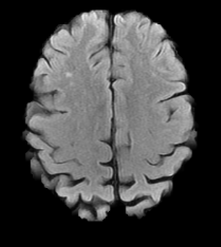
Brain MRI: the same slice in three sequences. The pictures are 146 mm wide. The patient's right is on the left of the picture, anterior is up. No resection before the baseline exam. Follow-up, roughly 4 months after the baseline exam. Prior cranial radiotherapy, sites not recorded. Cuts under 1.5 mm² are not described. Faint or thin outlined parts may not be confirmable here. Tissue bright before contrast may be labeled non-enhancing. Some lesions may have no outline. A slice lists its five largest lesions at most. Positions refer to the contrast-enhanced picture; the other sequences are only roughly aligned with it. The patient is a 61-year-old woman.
T2 FLAIR image.
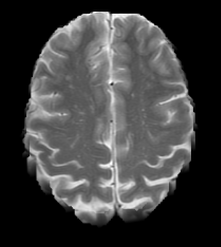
T2-weighted image.
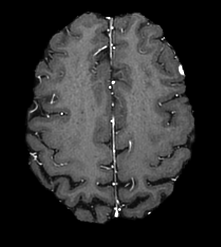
Contrast-enhanced T1-weighted image.
- At the surface of the left frontal lobe there is a metastasis, 9 × 4 mm.